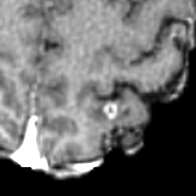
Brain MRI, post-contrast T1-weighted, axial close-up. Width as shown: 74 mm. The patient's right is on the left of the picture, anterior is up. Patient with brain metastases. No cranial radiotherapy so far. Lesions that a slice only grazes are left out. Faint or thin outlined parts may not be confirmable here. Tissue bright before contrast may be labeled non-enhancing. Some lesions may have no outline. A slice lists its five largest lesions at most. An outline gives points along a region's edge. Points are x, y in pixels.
- An enhancing lesion in the left parietal lobe measures 7 × 6 mm. It has a non-enhancing center. In the picture: outline (105, 101) (118, 102) (115, 120) (104, 115).